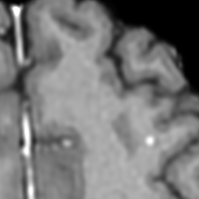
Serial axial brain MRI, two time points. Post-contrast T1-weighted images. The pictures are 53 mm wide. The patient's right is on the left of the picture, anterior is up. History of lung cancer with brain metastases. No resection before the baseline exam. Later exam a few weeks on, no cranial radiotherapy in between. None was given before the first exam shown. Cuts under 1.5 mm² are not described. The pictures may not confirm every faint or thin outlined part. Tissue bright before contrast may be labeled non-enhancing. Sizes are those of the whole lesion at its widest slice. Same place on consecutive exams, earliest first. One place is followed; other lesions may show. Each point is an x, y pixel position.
First exam: 3 mm, 0.01 mL, (150, 141).
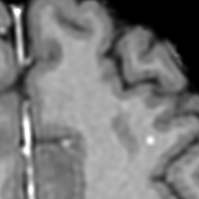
Second exam: 3 mm, 0.01 mL, (149, 140).
A lesion in the left frontal lobe is followed. On the second exam, it measures 3 mm, previously 3 mm (volume 0.01 to 0.01 mL).